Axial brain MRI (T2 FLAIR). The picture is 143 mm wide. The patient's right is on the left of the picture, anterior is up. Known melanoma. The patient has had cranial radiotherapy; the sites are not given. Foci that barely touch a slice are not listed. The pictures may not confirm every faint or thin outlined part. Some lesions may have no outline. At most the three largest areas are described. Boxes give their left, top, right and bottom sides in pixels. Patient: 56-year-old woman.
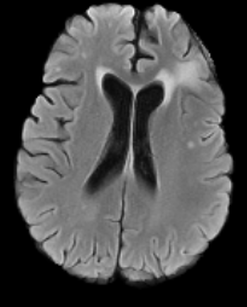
An area of bright signal 34 × 26 mm across, edema or treatment change, touches no outlined lesion on this slice. Extent of the bright signal: box left=155, top=55, right=205, bottom=104.